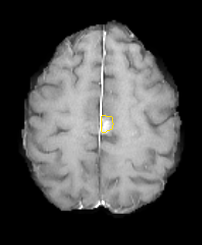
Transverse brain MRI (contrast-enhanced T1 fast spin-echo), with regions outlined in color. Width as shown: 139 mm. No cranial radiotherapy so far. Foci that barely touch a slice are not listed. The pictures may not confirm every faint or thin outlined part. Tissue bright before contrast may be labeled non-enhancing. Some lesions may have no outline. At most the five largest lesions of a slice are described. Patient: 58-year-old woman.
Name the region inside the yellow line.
There is an enhancing lesion near the midline, measuring 12 × 10 mm.